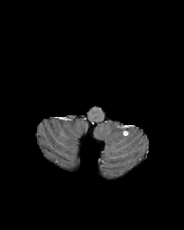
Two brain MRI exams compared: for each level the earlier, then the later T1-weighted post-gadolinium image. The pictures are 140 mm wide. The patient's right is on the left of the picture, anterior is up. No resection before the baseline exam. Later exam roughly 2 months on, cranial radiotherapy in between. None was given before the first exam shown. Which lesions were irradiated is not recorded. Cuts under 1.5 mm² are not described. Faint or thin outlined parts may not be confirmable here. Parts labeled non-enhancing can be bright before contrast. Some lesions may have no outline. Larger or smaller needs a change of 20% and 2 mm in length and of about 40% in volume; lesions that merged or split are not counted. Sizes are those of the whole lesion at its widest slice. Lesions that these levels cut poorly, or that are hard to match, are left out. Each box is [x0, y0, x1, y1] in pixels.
Level 1, earlier: lesion in the left cerebellar hemisphere, 6 mm, box [122, 131, 129, 137].
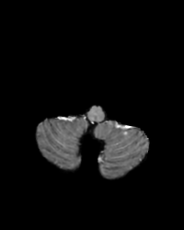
Level 1, later: the lesion in the left cerebellar hemisphere measures 4 mm against 6 mm before (volume 0.07 to 0.03 mL), box [123, 131, 128, 135].
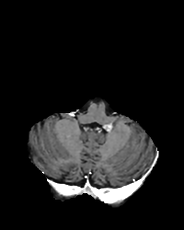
Level 2, earlier: lesion in the left posterior fossa, 12 mm; lesion over the right cerebellar hemisphere, 11 mm.
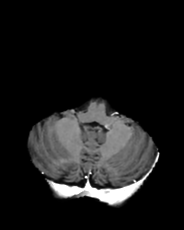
Level 2, later: the lesion in the left posterior fossa decreased from 12 to 8 mm; the lesion over the right cerebellar hemisphere is smaller: 4 mm, previously 11 mm.
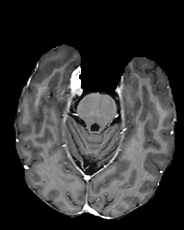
Level 3, earlier: lesion over the right temporal region, 23 mm.
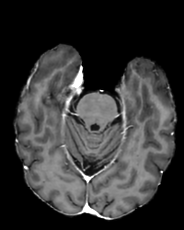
Level 3, later: the lesion over the right temporal region measures 22 mm against 23 mm before (volume 0.81 to 0.72 mL).
Among the lesions described: two smaller.